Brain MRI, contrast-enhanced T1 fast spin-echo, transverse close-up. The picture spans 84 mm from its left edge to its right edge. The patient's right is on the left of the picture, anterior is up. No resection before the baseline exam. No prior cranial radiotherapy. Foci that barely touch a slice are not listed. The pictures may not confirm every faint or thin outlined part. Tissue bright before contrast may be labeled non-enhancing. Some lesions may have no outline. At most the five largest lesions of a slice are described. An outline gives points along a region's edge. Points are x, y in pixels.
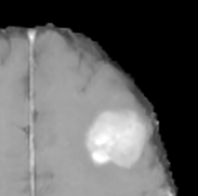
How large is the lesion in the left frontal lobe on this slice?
About 27 × 25 mm.
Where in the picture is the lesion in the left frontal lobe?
Outline 105,108 130,108 145,123 143,148 126,167 95,162 85,149 86,126.
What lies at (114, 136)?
There is a metastasis in the left frontal lobe, measuring 27 × 25 mm.